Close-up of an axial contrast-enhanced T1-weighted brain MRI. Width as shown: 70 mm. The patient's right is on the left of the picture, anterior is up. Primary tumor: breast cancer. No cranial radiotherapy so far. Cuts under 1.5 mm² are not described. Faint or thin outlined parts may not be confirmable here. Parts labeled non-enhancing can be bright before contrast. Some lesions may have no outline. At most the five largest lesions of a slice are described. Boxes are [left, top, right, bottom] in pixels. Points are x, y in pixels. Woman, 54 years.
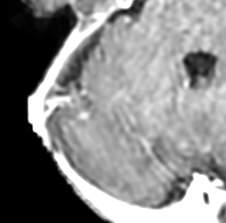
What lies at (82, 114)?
In the right cerebellar hemisphere there is an enhancing lesion, 4 mm.
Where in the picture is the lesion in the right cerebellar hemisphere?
Box [76, 110, 90, 121].
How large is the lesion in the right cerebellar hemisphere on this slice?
About 4 mm.